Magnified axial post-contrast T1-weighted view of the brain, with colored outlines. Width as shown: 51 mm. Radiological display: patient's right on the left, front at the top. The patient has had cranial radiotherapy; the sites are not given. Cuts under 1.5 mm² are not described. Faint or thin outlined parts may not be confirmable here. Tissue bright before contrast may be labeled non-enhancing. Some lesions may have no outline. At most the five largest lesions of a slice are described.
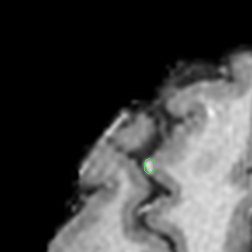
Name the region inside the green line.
In the right frontal lobe there is a metastasis, 3 mm.